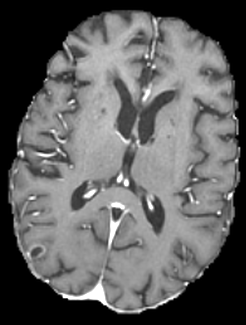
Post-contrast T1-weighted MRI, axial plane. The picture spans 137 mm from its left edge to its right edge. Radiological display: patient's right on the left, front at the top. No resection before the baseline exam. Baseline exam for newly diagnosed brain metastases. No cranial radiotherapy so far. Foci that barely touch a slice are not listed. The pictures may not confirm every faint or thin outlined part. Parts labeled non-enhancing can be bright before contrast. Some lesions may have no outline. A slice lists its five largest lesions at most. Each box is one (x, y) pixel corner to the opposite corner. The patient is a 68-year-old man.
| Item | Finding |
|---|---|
| Lesion 1 | lesion in the right parieto-occipital region, 11 × 8 mm; box (27, 244) to (47, 258) |